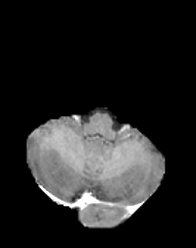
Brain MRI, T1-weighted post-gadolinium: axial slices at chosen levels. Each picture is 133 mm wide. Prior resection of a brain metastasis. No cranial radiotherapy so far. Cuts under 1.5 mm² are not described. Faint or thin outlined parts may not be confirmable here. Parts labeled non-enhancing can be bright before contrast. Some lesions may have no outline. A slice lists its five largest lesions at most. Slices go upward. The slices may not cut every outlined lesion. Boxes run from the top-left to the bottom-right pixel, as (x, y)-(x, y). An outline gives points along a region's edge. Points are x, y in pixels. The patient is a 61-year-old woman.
Slice 1: No metastasis is outlined at this level.
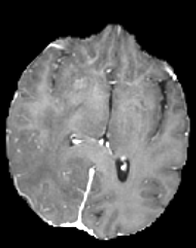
Slice 2: No lesion marked on this slice.
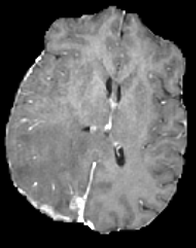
Slice 3: Surgical cavity in the right parieto-occipital region, 30 × 18 mm.
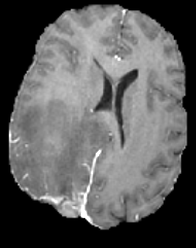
Slice 4: Surgical cavity in the right parieto-occipital region, 28 × 20 mm.
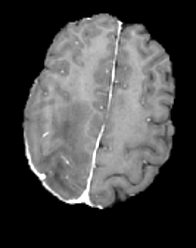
Slice 5: No metastasis recorded here.
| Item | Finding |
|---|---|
| Metastases | none outlined |
| Cavity | in the right parieto-occipital region, 30 × 18 mm, with no outlined tumor touching it |